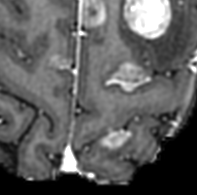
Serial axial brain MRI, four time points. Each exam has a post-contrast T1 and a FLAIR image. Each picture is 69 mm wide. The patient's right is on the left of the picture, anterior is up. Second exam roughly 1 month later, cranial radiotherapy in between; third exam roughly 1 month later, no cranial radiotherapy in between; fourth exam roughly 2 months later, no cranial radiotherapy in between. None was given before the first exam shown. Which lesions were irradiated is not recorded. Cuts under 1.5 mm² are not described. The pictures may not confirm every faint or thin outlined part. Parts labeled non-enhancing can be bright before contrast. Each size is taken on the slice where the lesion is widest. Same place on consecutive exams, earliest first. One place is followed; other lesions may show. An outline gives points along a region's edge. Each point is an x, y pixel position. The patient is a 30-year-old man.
First exam: 14 × 10 mm, 1.1 mL, outline 124,61 132,61 140,65 149,79 132,93 125,93 117,85 109,84 109,77 118,70.
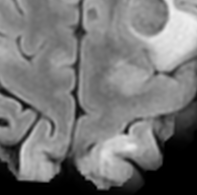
First exam, FLAIR: no edema outlined at this level.
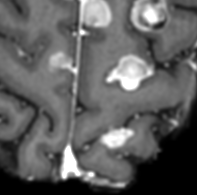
Second exam: 17 × 13 mm, 1.7 mL, outline 124,55 136,55 153,69 153,74 134,91 123,91 116,83 107,81 107,75.
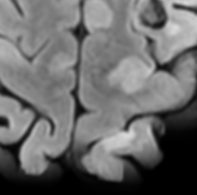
Second exam, FLAIR image.
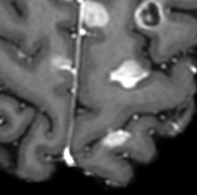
Third exam: 15 × 10 mm, 1.1 mL, outline 125,59 138,61 150,74 132,89 125,89 117,81 109,80 111,72 117,69.
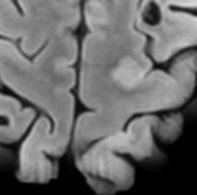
Third exam, FLAIR: no edema outlined at this level.
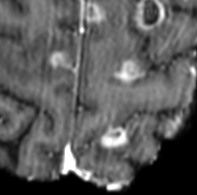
Fourth exam: 11 × 9 mm, 0.54 mL, outline 123,61 134,61 145,76 130,85 117,81 114,74.
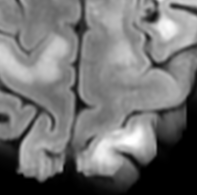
Fourth exam, FLAIR: edema 10 × 9 mm at this level, 0.79 mL in all.
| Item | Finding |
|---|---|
| Lesion | metastasis in the left frontal lobe |
| Second exam | measures 17 mm, previously 14 mm (volume 1.1 to 1.7 mL) |
| Third exam | measures 15 mm against 17 mm before (volume 1.7 to 1.1 mL) |
| Fourth exam | has shrunk from 15 to 11 mm (volume 1.1 to 0.54 mL) |
| Edema | increased, 0.27 to 0.79 mL |